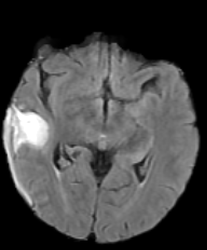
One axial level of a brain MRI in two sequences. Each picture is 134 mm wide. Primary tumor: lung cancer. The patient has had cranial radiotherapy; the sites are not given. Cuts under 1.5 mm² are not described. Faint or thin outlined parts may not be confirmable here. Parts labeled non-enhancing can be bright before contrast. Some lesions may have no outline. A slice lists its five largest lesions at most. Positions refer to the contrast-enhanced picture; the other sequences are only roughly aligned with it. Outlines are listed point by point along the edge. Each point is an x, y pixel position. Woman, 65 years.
FLAIR image.
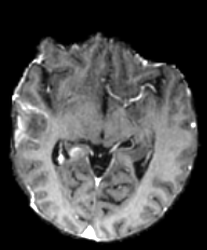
Contrast-enhanced T1-weighted image.
Findings: A resection cavity of 32 × 25 mm lies in the right temporoparietal region. T2/FLAIR-bright signal of 21 × 14 mm, edema or treatment change, borders it. Position: outline (16, 103) (23, 111) (33, 109) (48, 121) (46, 130) (38, 134) (38, 143) (29, 141) (19, 152) (12, 151) (9, 138) (9, 122), leaving out outline (16, 117) (19, 117) (24, 122) (26, 122) (25, 126) (23, 126) (21, 129) (16, 126). There is enhancing tissue at the cavity margin in the right temporal lobe, measuring 9 × 7 mm. Position: outline (17, 116) (21, 119) (23, 119) (24, 122) (26, 122) (25, 126) (23, 126) (21, 130) (16, 126). There is enhancing tissue at the cavity margin in the right frontotemporal region, measuring 22 mm long and up to 5 mm thick. Location in the picture: outline (19, 100) (23, 102) (26, 101) (31, 105) (37, 106) (38, 108) (43, 109) (45, 112) (48, 113) (47, 118) (39, 113) (33, 111) (32, 109) (27, 109) (26, 111) (22, 111) (21, 107) (18, 104). An enhancing lesion, 9 × 7 mm, lies in the right cerebral hemisphere. In the picture: outline (73, 146) (79, 146) (81, 150) (79, 155) (71, 157) (69, 155) (69, 151) (70, 148) (72, 148).
Impression: Enhancing metastasis in the right cerebral hemisphere.